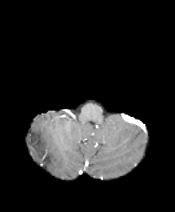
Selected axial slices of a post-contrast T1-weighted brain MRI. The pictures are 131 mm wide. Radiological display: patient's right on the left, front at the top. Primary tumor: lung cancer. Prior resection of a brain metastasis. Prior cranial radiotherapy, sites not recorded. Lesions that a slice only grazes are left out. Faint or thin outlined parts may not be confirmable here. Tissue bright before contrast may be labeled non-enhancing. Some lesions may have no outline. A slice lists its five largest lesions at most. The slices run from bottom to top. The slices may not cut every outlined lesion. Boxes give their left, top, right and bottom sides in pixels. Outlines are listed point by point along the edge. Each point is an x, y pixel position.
Slice 1: No metastasis recorded here.
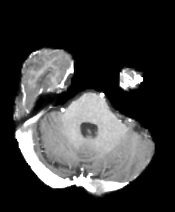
Slice 2: No lesion marked on this slice.
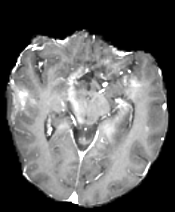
Slice 3: Faint lesion in the left temporal lobe, 4 mm, box left=145, top=127, right=149, bottom=132; surgical cavity in the right temporoparietal region, 19 × 17 mm; box left=13, top=89, right=36, bottom=112.
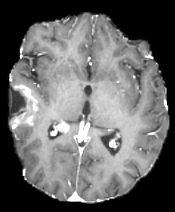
Slice 4: Enhancing metastasis in the right cerebral hemisphere, 14 × 10 mm, box left=53, top=120, right=71, bottom=133; surgical cavity in the right temporoparietal region, 35 × 25 mm; box left=9, top=84, right=40, bottom=130.
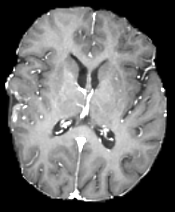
Slice 5: Surgical cavity in the right temporoparietal region, 25 × 12 mm; box left=9, top=90, right=25, bottom=123.
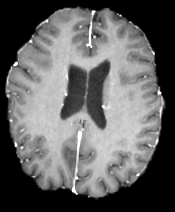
Slice 6: No metastasis recorded here.
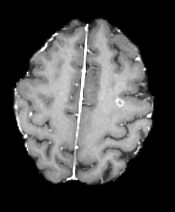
Slice 7: Enhancing metastasis in the left frontal lobe, 8 × 7 mm, box left=115, top=98, right=124, bottom=106.
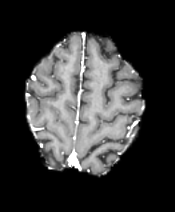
Slice 8: No lesion marked on this slice.
- Number of metastases: three; total tumor volume 1.2 mL.
- The largest by volume, 15 × 10 mm, is in the right cerebral hemisphere.
- Surgical cavity in the right temporoparietal region, 35 × 25 mm, with no outlined tumor touching it.